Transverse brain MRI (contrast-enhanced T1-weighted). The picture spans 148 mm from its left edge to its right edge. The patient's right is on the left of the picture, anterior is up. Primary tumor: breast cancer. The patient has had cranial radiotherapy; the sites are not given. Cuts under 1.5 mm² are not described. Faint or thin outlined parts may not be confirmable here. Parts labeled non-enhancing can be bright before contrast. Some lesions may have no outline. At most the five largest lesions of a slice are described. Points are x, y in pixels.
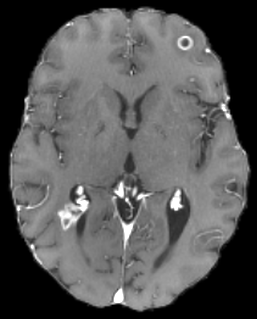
This slice shows two metastases. In the right temporo-occipital region there is an enhancing mass, 17 × 13 mm. A small part of it does not enhance. In the picture: (69, 215). In the left frontal lobe there is an enhancing metastasis, 11 × 9 mm. It has a non-enhancing center. Location in the picture: (184, 42).